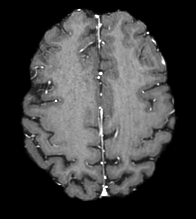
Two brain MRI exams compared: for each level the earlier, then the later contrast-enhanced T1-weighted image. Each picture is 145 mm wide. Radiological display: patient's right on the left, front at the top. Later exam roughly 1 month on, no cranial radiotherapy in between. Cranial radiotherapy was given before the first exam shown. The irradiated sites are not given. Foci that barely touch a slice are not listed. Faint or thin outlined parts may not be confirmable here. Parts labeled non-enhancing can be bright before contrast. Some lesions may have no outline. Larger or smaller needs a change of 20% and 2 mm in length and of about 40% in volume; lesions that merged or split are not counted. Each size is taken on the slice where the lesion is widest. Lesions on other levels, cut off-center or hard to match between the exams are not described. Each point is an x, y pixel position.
Level 1, earlier: lesion over the left frontal region, 8 mm, (162, 61).
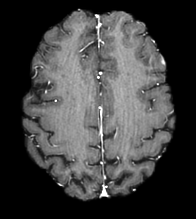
Level 1, later: the lesion over the left frontal region measures 11 mm against 8 mm before (volume 0.08 to 0.08 mL), (162, 60).
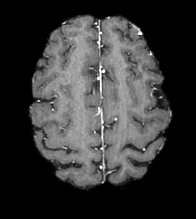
Level 2, earlier: lesion at the surface of the left frontal lobe, 8 mm, (136, 27).
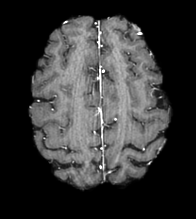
Level 2, later: the lesion at the surface of the left frontal lobe measures 7 mm against 8 mm before (volume 0.04 to 0.05 mL), (136, 27).
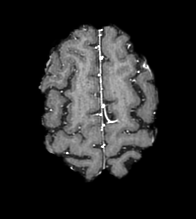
Level 3, earlier: lesion over the left frontal region, 10 mm, (145, 66).
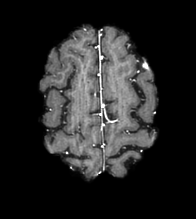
Level 3, later: the lesion over the left frontal region measures 12 mm, previously 10 mm (volume 0.05 to 0.06 mL), (145, 65).
{"lesions described": 3}